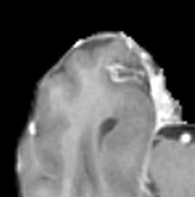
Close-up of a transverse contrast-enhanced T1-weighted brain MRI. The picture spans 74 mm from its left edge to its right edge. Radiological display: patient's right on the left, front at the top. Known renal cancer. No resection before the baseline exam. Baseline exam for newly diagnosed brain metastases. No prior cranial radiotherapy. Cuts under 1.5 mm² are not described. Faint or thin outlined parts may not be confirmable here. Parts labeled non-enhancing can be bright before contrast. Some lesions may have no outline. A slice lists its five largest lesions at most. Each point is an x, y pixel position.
A lesion in the right temporal lobe measures 5 × 4 mm. It barely stands out from the surrounding brain here. Location in the picture: (55, 90).